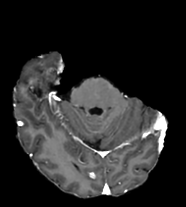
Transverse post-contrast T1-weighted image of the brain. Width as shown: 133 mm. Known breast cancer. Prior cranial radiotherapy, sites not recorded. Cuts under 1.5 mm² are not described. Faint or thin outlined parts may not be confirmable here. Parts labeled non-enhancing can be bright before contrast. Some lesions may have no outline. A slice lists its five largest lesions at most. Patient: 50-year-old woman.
There is a metastasis in the paramedian occipital region, measuring 6 × 6 mm.